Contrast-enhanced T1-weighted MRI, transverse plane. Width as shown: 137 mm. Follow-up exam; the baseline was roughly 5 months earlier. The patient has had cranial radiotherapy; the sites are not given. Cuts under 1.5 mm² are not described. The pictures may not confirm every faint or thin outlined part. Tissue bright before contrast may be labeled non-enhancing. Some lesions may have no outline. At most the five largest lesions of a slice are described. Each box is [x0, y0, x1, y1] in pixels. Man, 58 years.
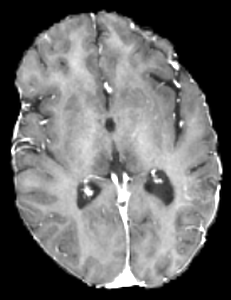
Postoperative cavity in the left temporal lobe, 11 × 10 mm. Position: box [202, 178, 218, 195]. There is enhancing tissue at the cavity margin in the left temporal lobe, measuring 20 × 18 mm. It is faint on this slice. Position: box [185, 175, 217, 204].